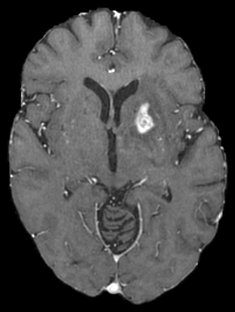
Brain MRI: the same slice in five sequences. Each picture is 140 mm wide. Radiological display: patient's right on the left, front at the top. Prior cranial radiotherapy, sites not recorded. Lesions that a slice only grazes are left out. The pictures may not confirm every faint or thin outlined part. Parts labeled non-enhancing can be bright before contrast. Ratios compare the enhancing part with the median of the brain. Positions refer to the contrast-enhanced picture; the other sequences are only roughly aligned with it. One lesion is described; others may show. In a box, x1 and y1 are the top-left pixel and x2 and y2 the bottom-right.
T1-weighted post-gadolinium image.
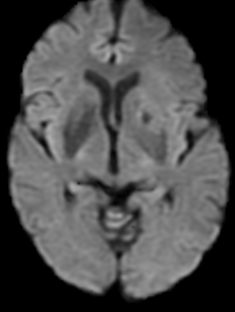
Diffusion-weighted image.
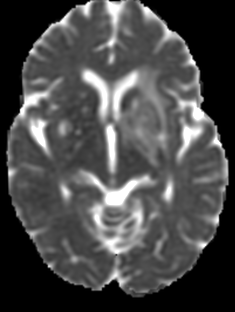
ADC map.
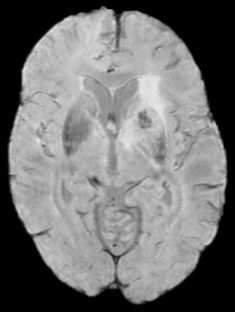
Susceptibility-weighted image.
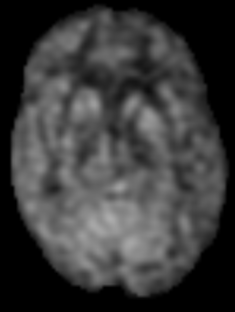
Arterial spin labeling perfusion image.
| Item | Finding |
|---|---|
| Lesion | enhancing lesion in the left deep gray matter, 21 × 13 mm, small non-enhancing parts; box x1=135 y1=101 x2=156 y2=135 |
| ADC | ratio 1.4 |
| Susceptibility | no marked signal loss |
| Perfusion | ratio 1.4 |